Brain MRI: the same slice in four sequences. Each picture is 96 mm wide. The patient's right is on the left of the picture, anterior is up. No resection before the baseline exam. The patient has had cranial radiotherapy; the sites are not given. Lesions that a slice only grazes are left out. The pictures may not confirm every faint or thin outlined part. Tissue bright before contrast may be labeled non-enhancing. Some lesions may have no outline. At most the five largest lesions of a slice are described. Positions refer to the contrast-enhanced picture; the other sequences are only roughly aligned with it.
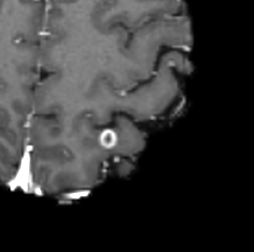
Post-contrast T1-weighted image.
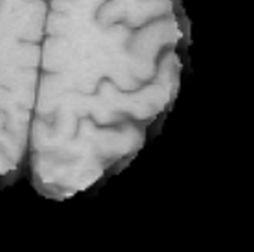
Unenhanced T1-weighted image.
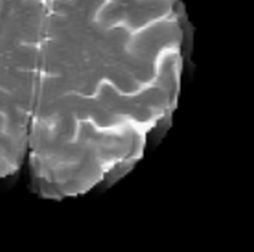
T2-weighted image.
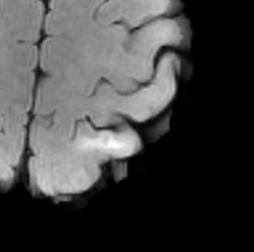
T2 FLAIR image.
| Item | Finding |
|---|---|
| Lesion 1 | metastasis in the left parietal lobe, 8 × 7 mm, non-enhancing center, edema 21 × 10 mm |